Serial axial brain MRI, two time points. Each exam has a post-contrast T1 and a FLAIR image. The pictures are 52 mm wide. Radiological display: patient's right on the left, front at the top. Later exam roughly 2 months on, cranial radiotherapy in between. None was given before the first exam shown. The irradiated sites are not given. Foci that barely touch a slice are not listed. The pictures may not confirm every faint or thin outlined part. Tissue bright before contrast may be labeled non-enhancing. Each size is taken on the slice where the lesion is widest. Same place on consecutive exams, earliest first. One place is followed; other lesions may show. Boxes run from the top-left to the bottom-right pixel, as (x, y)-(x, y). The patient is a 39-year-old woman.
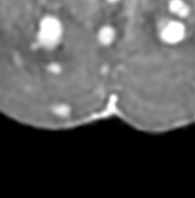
First exam: 4 mm, 0.02 mL, box (48, 62)-(62, 73).
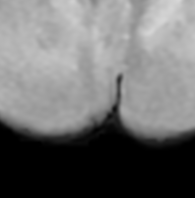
First exam, FLAIR: edema 44 × 34 mm at this level.
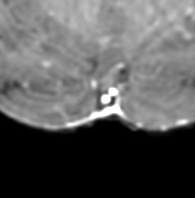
Second exam: 3 mm, 0.004 mL, box (41, 60)-(49, 68).
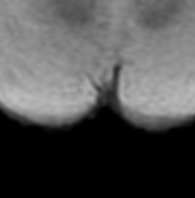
Second exam, FLAIR image.
{"lesion": "lesion in the right cerebellar hemisphere", "second exam": "measures 3 mm against 4 mm before (volume 0.02 to 0.004 mL)"}